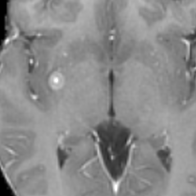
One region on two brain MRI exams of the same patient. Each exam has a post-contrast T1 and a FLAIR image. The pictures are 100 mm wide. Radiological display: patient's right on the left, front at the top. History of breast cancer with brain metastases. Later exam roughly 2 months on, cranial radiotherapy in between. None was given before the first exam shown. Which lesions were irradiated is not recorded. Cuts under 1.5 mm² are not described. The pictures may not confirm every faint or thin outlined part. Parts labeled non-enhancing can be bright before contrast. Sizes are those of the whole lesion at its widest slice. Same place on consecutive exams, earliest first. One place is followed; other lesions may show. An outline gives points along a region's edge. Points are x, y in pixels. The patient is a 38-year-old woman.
First exam: 10 × 8 mm, 0.43 mL, outline 57,71 60,71 63,75 63,87 62,89 54,91 48,85 48,78 52,73.
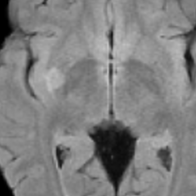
First exam, FLAIR: edema 13 × 7 mm at this level, 0.32 mL in all.
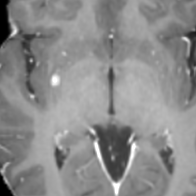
Second exam: 7 × 6 mm, 0.13 mL, outline 54,74 61,77 61,84 56,88 49,84 49,78.
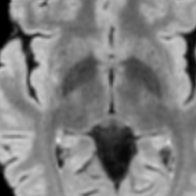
Second exam, FLAIR image.
Findings: Target: a metastasis in the right deep gray matter. On the second exam, it is smaller: 7 mm, previously 10 mm (volume 0.43 to 0.13 mL).
Impression: Smaller lesion in the right deep gray matter.